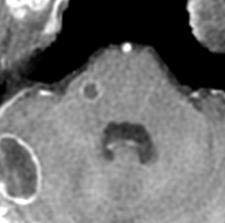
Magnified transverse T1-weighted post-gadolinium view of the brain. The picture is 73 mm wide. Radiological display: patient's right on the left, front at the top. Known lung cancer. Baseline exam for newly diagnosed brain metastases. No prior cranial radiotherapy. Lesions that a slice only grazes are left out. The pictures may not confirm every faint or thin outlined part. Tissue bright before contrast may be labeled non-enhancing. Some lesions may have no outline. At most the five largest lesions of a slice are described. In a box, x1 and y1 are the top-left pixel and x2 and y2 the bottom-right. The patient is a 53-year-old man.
Near the tentorium on the right there is a ring-enhancing lesion, 26 × 16 mm in the part shown. It enhances as a rim around a non-enhancing center. In the picture: box x1=0 y1=133 x2=43 y2=205. There is a metastatic lesion in the right temporal lobe, measuring 16 × 9 mm in the part shown. It has a part labeled non-enhancing. Position: box x1=2 y1=0 x2=49 y2=23. There is a poorly enhancing lesion in the right posterior fossa, measuring 8 × 8 mm. In the picture: box x1=79 y1=79 x2=103 y2=103.